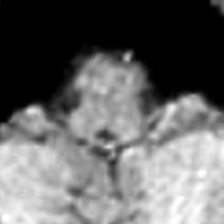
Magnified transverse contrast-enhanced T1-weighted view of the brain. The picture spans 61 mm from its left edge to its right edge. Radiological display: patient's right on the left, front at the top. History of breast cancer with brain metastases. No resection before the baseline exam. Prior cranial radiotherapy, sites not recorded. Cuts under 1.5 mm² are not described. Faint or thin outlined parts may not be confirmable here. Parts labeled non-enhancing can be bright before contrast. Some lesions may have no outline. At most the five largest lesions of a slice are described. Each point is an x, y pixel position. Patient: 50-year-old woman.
Findings: There is an enhancing lesion in the left posterior fossa, measuring 6 × 6 mm. Position: (133, 156).
Impression: Enhancing nodule in the left posterior fossa.